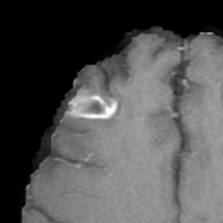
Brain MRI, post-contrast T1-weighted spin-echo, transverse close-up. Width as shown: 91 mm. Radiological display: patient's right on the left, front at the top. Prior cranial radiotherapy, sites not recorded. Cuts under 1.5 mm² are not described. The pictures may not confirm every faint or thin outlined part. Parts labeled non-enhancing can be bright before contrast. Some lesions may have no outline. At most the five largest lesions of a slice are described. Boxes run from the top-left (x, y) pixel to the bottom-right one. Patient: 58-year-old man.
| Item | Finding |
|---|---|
| Cavity | in the right frontal lobe, 14 × 6 mm; box (76, 99) to (110, 113) |
| Lesion 1 | enhancing tissue at the cavity margin in the right frontal lobe, 20 mm long and up to 3 mm thick; box (70, 92) to (118, 118) |